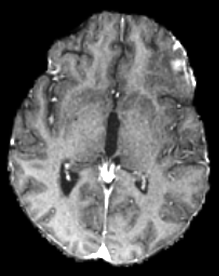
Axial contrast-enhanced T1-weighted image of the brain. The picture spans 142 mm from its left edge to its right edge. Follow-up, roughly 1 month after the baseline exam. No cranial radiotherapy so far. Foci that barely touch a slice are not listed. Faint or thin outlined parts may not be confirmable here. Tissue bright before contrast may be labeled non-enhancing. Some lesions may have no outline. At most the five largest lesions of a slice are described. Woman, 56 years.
There is a surgical cavity in the left frontal lobe, 6 × 4 mm on this slice. Enhancing tissue at the cavity margin, 20 × 11 mm, lies in the left frontal lobe.